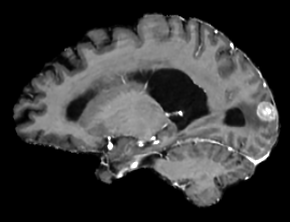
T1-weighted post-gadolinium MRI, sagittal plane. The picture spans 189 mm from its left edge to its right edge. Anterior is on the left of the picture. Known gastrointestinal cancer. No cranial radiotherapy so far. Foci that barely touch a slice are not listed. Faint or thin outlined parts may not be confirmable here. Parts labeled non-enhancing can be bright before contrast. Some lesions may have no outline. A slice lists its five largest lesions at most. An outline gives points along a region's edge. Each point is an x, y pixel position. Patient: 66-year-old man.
{"lesion 1": "enhancing lesion in the left occipital lobe, 16 × 14 mm; outline 261,101 269,101 275,104 278,113 277,119 269,122 262,121 257,117 257,104"}